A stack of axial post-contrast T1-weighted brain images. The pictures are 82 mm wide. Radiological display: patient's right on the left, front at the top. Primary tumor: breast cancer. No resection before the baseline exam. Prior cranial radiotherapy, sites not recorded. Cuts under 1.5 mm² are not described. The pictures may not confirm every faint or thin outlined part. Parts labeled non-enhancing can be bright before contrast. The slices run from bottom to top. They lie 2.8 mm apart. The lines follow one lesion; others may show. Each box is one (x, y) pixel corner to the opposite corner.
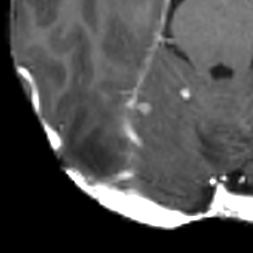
Slice 1: the lesion has no outline here.
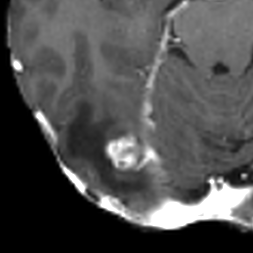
Slice 2: 13 × 11 mm, box (105, 137) to (140, 170).
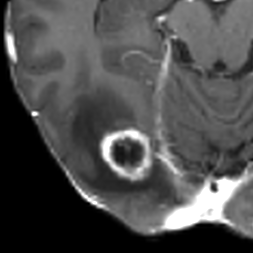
Slice 3: 18 × 16 mm, with a non-enhancing core, box (101, 131) to (151, 181).
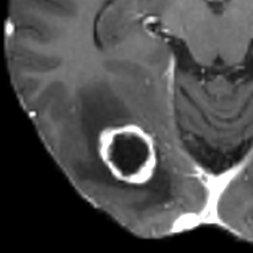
Slice 4: 23 × 18 mm, with a non-enhancing core, box (96, 124) to (155, 186).
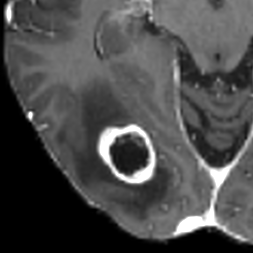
Slice 5: 23 × 18 mm, with a non-enhancing core, box (96, 124) to (155, 187).
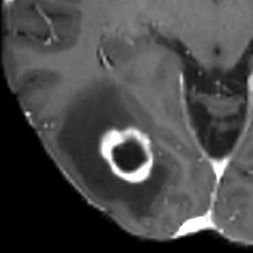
Slice 6: 22 × 17 mm, with a non-enhancing core, box (101, 126) to (155, 183).
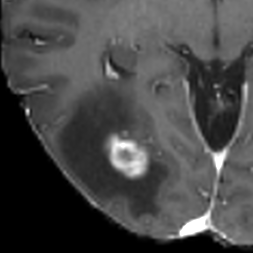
Slice 7: 16 × 12 mm, box (109, 137) to (147, 176).
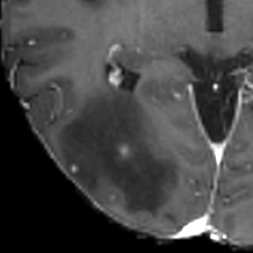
Slice 8: 5 mm, box (118, 146) to (131, 159).
The images show a ring-enhancing metastasis in the right temporo-occipital region. It measures 23 × 18 mm in the axial plane and 19 mm in total height, with a volume of 3.7 mL. The non-enhancing core makes up 34% of its volume.